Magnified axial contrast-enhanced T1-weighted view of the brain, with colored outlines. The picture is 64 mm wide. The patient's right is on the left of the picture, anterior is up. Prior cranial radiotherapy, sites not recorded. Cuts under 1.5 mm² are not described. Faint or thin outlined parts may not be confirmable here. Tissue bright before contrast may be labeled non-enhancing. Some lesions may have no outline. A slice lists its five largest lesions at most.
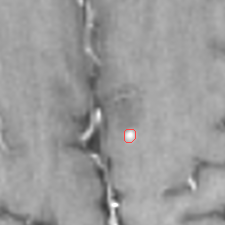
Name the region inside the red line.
There is an enhancing nodule in the left cerebral hemisphere, measuring 4 mm.